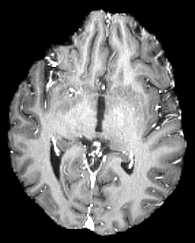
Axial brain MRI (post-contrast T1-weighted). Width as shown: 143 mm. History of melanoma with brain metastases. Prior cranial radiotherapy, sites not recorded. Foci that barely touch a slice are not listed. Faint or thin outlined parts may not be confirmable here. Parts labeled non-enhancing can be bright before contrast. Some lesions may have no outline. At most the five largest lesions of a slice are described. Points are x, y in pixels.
Postoperative cavity in the left frontal lobe, 9 × 6 mm. Position: (161, 59). In the left frontal lobe there is enhancing tissue at the cavity margin, 10 mm long and up to 3 mm thick. Position: (157, 56).